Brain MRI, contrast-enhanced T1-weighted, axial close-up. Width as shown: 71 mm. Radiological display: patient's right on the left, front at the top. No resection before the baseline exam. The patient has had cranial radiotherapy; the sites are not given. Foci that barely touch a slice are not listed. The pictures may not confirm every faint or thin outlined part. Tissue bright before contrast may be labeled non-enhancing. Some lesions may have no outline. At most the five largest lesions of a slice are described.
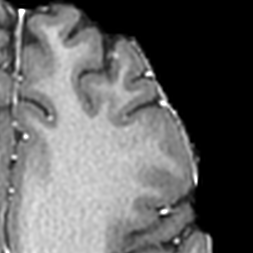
{"lesion 1": "enhancing nodule in the left frontal lobe, 2 mm"}